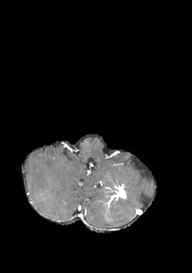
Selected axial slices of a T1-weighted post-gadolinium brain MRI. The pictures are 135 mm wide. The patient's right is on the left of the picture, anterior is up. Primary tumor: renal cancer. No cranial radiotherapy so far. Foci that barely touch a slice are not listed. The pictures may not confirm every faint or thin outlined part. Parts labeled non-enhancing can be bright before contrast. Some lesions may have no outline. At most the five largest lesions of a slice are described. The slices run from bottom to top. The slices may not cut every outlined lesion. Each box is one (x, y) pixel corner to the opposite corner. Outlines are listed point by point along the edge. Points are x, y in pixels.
Slice 1: No lesion marked on this slice.
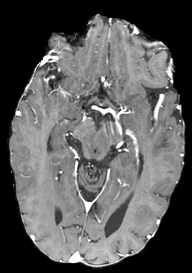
Slice 2: No metastasis is outlined at this level.
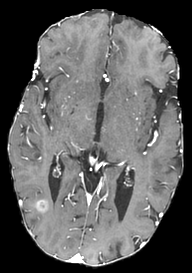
Slice 3: Enhancing metastasis in the right temporo-occipital region, 11 × 11 mm.
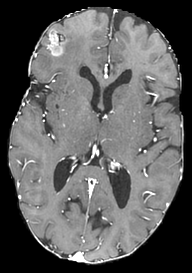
Slice 4: Lesion in the right frontal lobe, 20 × 18 mm.
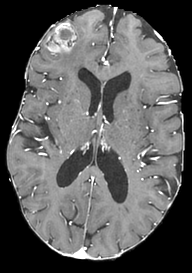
Slice 5: Metastasis in the right frontal lobe, 26 × 21 mm.
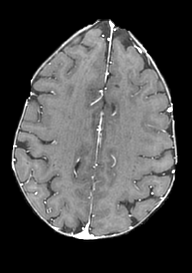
Slice 6: No lesion marked on this slice.
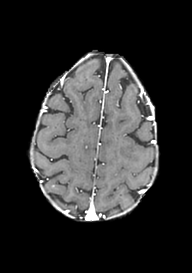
Slice 7: No lesion marked on this slice.
Findings: The exam shows two outlined metastases, 6.4 mL in all. The largest by volume, 26 × 21 mm, is in the right frontal lobe.
Impression: Multiple brain metastases.